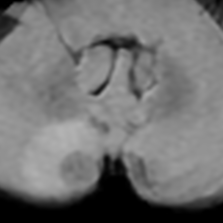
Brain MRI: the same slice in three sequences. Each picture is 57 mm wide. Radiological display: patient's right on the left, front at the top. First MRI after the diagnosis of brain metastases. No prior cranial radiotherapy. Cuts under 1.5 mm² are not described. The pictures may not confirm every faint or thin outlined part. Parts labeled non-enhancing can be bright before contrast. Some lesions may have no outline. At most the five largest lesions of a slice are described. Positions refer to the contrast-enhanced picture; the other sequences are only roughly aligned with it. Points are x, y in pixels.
T2 FLAIR image.
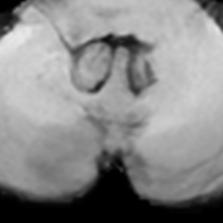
Unenhanced T1-weighted image.
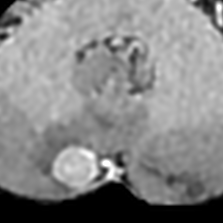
Post-contrast T1-weighted image.
A metastasis, 13 × 12 mm, lies in the right cerebellar hemisphere. Surrounding edema measures 22 × 17 mm on this slice. In the picture: (77, 166).